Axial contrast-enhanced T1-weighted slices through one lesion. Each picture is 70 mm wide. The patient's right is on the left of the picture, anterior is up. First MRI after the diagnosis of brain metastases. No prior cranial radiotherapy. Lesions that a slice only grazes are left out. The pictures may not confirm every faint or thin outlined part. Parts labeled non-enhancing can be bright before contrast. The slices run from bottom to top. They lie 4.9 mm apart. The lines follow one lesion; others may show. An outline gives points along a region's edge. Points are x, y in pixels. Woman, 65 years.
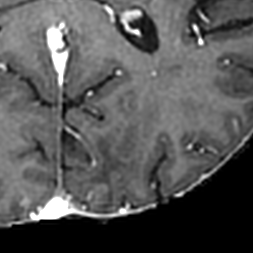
Slice 1: the lesion has no outline here.
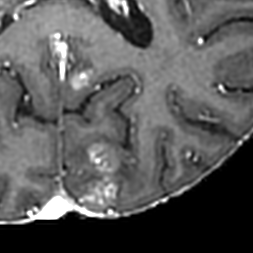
Slice 2: 20 × 11 mm, outline 94,143 106,144 120,161 113,176 118,184 118,196 100,214 86,209 80,201 80,192 99,178 85,154.
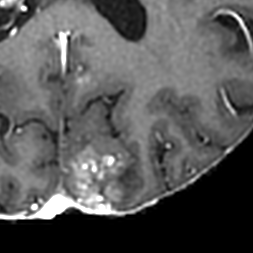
Slice 3: 23 × 19 mm, outline 94,133 112,138 131,155 131,165 118,177 123,196 112,214 86,209 67,189 73,149.
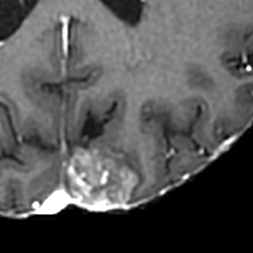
Slice 4: 21 × 18 mm, outline 106,147 121,166 136,172 138,183 124,208 100,212 75,200 66,161 79,148.
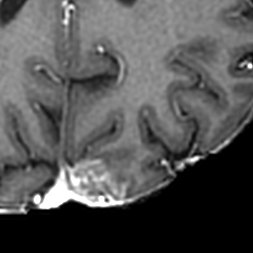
Slice 5: 18 × 12 mm, outline 87,157 98,158 119,182 127,185 123,202 91,205 75,193 66,171.
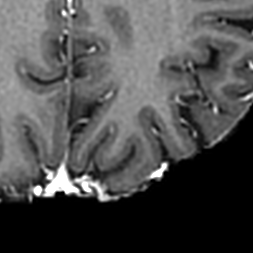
Slice 6: 5 × 3 mm, outline 90,181 97,181 99,183 105,184 107,189 102,194 99,194 95,189 90,186 89,183.
- There is an enhancing lesion in the left parieto-occipital region.
- Overall size: 23 × 19 mm axially, 24 mm craniocaudally; volume 4.0 mL.